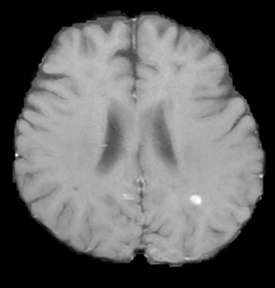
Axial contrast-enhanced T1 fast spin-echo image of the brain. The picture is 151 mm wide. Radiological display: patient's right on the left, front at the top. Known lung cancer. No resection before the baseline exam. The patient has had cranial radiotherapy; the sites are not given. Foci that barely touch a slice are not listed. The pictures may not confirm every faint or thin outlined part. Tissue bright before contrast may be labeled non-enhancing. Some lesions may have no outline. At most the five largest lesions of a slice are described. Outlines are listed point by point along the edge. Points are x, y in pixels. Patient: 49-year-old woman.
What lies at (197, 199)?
In the left parietal lobe there is a metastatic lesion, 8 × 6 mm. It has a part labeled non-enhancing.
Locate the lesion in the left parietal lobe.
Outline (194, 194) (202, 196) (202, 203) (199, 207) (188, 199).
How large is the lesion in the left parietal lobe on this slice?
About 8 × 6 mm.